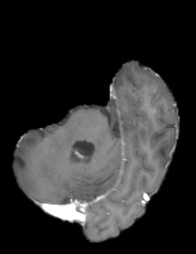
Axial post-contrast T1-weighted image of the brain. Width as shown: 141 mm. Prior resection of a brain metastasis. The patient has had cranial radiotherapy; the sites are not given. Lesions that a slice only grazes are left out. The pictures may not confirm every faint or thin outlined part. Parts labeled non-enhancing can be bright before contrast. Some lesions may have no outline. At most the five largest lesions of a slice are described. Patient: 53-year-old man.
{"cavity": "in the right cerebellar hemisphere, 13 × 7 mm"}